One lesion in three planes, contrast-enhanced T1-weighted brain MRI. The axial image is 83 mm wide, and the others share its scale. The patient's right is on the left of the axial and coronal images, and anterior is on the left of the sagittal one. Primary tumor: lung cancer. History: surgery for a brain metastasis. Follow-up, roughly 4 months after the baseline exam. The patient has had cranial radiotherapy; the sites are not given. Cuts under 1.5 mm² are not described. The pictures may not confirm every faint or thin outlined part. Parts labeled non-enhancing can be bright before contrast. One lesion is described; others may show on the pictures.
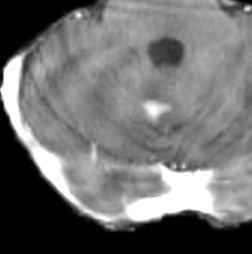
Axial: 10 × 8 mm.
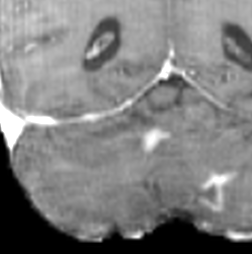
Coronal: 11 × 8 mm.
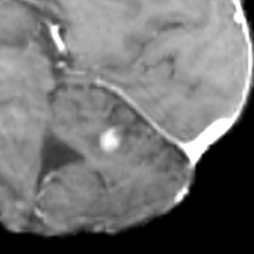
Sagittal: 10 × 8 mm.
Findings: The images show an enhancing lesion in the right medial cerebellum. It measures 10 × 8 mm in the axial plane and 9 mm in total height, with a volume of 0.26 mL.